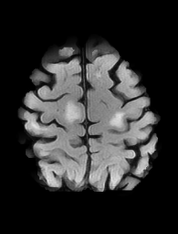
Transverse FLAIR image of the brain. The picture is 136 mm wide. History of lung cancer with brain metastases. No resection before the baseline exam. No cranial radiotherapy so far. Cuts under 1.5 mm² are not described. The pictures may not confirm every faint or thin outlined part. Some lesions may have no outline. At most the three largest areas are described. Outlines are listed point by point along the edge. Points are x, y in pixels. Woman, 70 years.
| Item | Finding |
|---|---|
| Edema 1 | 16 × 12 mm in the right frontoparietal region; outline (70, 101) (76, 103) (74, 109) (80, 113) (80, 120) (77, 120) (74, 122) (68, 122) (66, 119) (66, 107) (67, 103) |
| Edema 2 | 14 × 11 mm; outline (117, 112) (125, 113) (123, 117) (123, 126) (122, 127) (114, 127) (110, 125) (111, 118) |